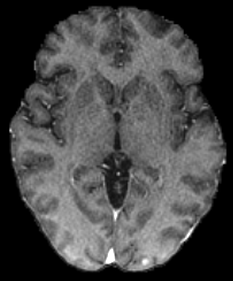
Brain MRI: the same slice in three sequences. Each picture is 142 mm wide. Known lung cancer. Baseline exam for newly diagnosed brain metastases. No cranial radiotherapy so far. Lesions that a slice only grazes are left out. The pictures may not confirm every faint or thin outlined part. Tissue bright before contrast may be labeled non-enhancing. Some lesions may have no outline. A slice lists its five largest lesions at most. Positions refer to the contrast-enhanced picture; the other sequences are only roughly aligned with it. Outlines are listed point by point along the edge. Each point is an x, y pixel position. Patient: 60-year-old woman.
T1-weighted post-gadolinium image.
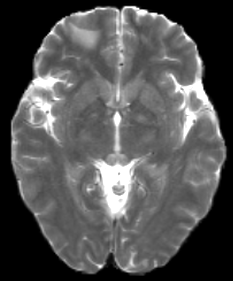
T2-weighted image.
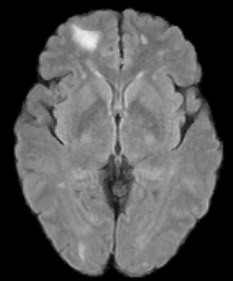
T2 FLAIR image.
{"lesion 1": "enhancing nodule in the left occipital lobe, 6 × 5 mm; outline 145,257 150,261 148,265 143,266 141,261"}